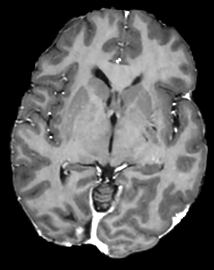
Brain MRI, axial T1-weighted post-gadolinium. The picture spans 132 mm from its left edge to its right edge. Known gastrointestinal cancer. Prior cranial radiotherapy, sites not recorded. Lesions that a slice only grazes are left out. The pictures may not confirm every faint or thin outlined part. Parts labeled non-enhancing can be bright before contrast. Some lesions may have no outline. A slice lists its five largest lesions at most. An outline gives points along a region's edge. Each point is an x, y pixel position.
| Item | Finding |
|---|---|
| Cavity | near the tentorium on the right, 14 × 8 mm; outline 89,224 92,226 91,238 88,243 80,244 79,242 82,239 82,232 84,230 83,226 |
| Lesion 1 | enhancing tissue at the cavity margin near the tentorium on the right, 11 × 6 mm; outline 77,226 82,226 84,228 84,232 82,233 82,241 79,243 76,243 78,239 76,237 |